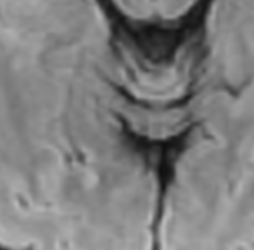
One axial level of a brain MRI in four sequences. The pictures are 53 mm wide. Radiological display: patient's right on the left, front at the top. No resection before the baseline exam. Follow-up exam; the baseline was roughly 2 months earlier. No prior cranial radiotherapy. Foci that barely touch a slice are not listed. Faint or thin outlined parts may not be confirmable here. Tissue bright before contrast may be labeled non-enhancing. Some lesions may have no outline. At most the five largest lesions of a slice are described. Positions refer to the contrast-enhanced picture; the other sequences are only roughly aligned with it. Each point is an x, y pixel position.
T2 FLAIR image.
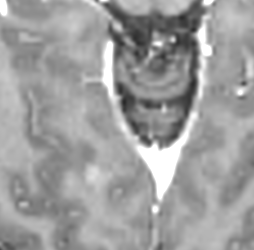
T1-weighted post-gadolinium image.
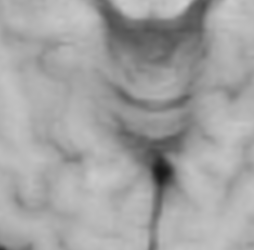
Unenhanced T1-weighted image.
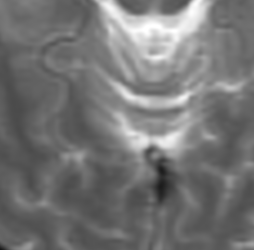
T2-weighted image.
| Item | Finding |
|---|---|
| Lesion 1 | poorly enhancing lesion near the tentorium on the right, 5 mm; (91, 172) |